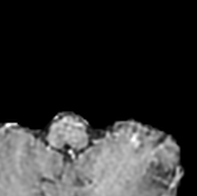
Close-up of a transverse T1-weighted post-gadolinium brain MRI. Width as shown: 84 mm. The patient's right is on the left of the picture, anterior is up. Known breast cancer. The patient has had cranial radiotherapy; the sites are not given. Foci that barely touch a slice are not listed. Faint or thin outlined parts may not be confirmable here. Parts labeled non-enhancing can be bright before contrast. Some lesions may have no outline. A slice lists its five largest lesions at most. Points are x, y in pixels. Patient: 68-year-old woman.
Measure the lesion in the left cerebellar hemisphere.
About 6 × 4 mm.
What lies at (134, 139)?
An enhancing nodule, 6 × 4 mm, lies in the left cerebellar hemisphere.
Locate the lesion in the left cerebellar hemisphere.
(134, 139).